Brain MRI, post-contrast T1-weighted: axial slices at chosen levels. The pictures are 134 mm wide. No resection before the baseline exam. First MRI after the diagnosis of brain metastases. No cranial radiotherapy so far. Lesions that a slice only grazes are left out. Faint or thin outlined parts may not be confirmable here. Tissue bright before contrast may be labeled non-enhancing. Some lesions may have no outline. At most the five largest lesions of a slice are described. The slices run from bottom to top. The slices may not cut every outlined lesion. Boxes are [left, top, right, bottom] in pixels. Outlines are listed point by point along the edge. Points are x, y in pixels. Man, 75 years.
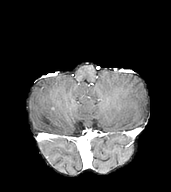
Slice 1: Lesion in the right cerebellar hemisphere, 4 mm, box [51, 107, 55, 112].
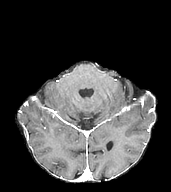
Slice 2: No metastasis recorded here.
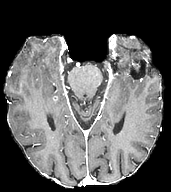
Slice 3: Metastasis in the right temporal lobe, 6 × 5 mm.
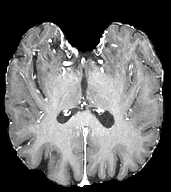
Slice 4: No lesion marked on this slice.
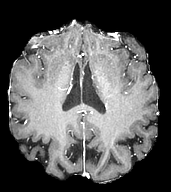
Slice 5: No metastasis recorded here.
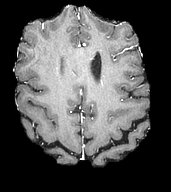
Slice 6: No lesion marked on this slice.
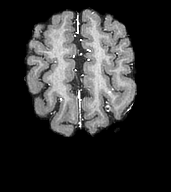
Slice 7: Enhancing metastasis in the left frontal lobe, 6 × 5 mm.
Findings: Three metastases are outlined on this exam, with a total volume of 0.15 mL. The largest by volume lies in the left frontal lobe and measures 6 × 5 mm. Two lie above the tentorium and one below it.
Impression: Multiple brain metastases.